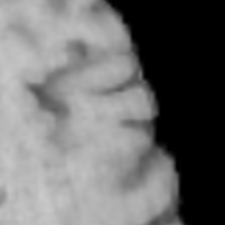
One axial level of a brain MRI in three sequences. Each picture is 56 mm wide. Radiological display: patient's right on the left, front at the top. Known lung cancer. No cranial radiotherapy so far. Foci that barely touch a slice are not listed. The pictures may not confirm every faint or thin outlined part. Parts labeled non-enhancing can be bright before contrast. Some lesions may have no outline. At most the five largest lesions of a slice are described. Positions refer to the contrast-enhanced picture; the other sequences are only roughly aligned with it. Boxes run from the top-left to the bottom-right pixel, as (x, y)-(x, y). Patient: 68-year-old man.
Unenhanced T1-weighted image.
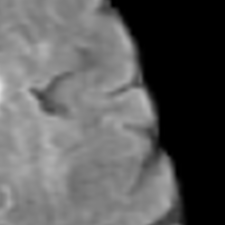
T2 FLAIR image.
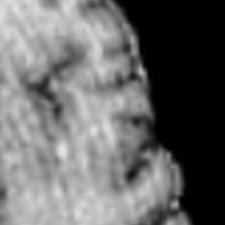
Contrast-enhanced T1-weighted image.
{"lesion 1": "enhancing metastasis in the left frontal lobe, 5 × 4 mm, no edema outlined; box (55, 139)-(67, 159)"}